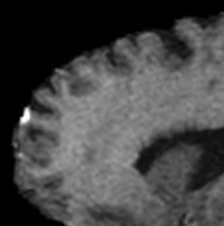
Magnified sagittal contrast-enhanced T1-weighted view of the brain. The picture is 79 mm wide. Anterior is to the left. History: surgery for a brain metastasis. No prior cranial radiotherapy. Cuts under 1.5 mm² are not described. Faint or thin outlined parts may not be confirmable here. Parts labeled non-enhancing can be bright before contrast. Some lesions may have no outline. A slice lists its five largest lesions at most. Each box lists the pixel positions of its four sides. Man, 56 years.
- At the surface of the right frontal lobe there is a ring-enhancing lesion, 10 × 6 mm. It enhances as a rim around a non-enhancing center. Location in the picture: box left=13, top=97, right=32, bottom=123.